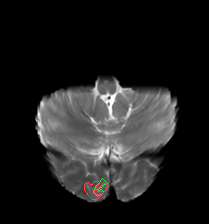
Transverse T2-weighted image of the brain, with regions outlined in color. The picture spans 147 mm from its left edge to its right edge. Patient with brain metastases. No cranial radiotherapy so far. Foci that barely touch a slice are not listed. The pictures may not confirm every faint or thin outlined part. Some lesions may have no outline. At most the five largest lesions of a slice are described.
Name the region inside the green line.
There is a lesion in the right occipital region, measuring 12 × 8 mm.
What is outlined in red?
T2-bright signal (edema or treatment change), covering 1.0 cm² of this slice.